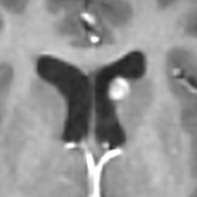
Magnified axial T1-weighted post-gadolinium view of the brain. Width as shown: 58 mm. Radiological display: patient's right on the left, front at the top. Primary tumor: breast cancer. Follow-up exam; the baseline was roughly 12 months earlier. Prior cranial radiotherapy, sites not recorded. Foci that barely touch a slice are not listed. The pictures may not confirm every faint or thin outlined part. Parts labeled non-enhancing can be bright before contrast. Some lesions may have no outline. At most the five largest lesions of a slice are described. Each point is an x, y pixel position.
A metastasis, 9 × 7 mm, lies in the left cerebral hemisphere. It has a part labeled non-enhancing. Position: (119, 92).